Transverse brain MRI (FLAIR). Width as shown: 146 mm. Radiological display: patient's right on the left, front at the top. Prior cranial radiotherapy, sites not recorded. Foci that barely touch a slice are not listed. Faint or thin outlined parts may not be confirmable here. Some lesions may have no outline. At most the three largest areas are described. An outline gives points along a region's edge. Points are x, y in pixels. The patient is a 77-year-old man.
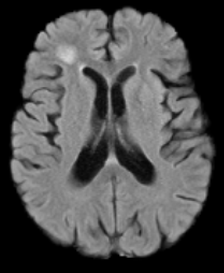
Findings: An area of bright signal 14 × 13 mm across, edema or treatment change, touches no outlined lesion on this slice. Extent of the bright signal: outline (59, 46) (72, 46) (76, 50) (75, 61) (71, 65) (66, 62) (61, 61) (57, 57) (57, 50).